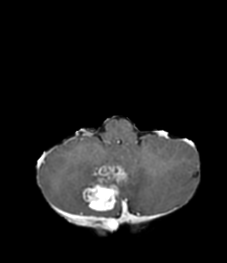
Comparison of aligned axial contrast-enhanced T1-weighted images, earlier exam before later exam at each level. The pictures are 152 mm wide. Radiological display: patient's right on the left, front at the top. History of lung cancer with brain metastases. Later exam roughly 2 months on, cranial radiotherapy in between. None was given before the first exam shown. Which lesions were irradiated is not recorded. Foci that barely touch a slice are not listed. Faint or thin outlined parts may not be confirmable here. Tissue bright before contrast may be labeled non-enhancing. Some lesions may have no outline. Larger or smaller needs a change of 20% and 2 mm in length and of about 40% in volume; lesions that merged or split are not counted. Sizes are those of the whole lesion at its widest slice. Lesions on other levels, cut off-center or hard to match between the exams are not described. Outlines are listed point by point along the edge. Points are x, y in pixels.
Level 1, earlier: lesion in the medial cerebellum, mostly on the right, 44 mm.
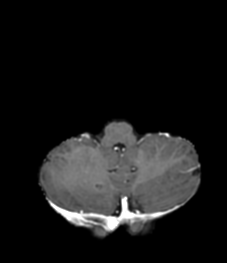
Level 1, later: the lesion in the medial cerebellum, mostly on the right has a volume of 0.09 mL, previously 20 mL.
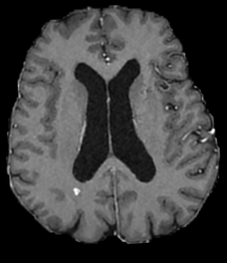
Level 2, earlier: lesion in the right parietal lobe, 7 mm, outline 74,187 78,187 81,190 80,194 78,196 75,196 74,195 74,192 72,189.
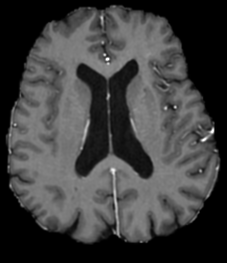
Level 2, later: the lesion in the right parietal lobe is no longer outlined (previously 7 mm).
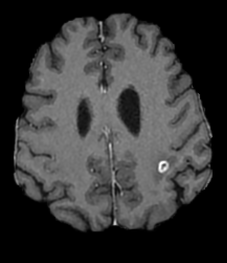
Level 3, earlier: lesion in the left frontoparietal region, 10 mm.
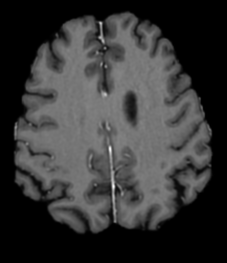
Level 3, later: the lesion in the left frontoparietal region is not outlined any more (10 mm before).
Findings: Among the lesions described: two no longer outlined.